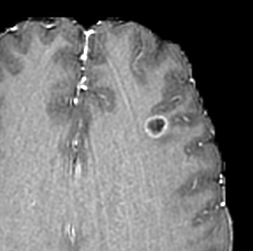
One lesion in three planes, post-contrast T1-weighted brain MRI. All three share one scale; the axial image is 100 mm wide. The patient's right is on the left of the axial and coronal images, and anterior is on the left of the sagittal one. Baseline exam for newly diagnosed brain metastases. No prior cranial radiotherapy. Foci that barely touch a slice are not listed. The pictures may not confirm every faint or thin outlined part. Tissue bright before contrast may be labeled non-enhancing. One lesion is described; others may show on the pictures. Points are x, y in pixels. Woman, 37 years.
Axial: 11 × 10 mm, (156, 126).
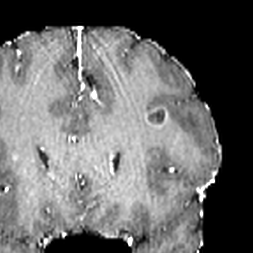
Coronal: 11 × 10 mm, faint, (157, 117).
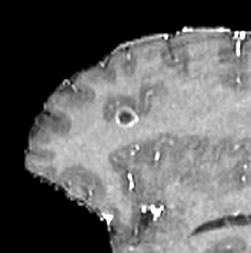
Sagittal: 11 × 9 mm, (124, 117).
There is an enhancing metastasis in the left frontal lobe. It measures 11 × 10 mm in the axial plane and 10 mm in total height, with a volume of 0.45 mL. The non-enhancing core makes up 22% of its volume.